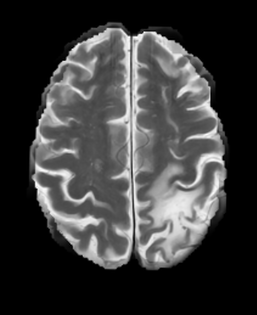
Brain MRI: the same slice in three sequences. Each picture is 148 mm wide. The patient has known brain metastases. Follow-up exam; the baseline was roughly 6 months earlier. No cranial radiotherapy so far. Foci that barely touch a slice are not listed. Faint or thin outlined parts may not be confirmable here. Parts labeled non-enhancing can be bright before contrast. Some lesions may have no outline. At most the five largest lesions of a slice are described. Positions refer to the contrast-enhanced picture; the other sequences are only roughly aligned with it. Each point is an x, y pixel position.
T2-weighted image.
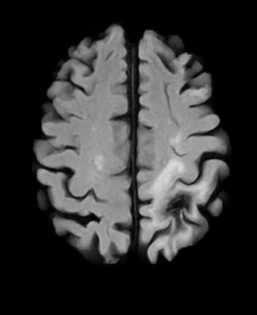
FLAIR image.
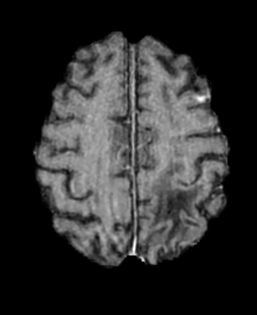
T1-weighted post-gadolinium image.
- A metastasis in the left frontal lobe measures 8 × 5 mm. Edema of 7 × 4 mm is outlined next to it on this slice. In the picture: (199, 98).